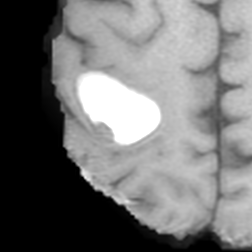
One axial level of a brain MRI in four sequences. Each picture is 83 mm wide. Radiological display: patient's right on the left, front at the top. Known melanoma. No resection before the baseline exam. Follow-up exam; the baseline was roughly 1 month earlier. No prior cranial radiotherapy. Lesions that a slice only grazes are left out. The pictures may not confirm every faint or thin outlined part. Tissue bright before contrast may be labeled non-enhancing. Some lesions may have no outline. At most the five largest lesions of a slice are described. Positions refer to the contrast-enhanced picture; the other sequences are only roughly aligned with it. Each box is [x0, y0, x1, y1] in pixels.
Pre-contrast T1-weighted image.
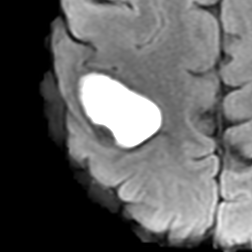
FLAIR image.
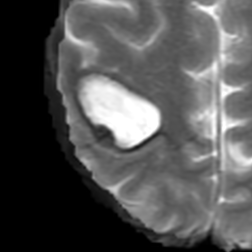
T2-weighted image.
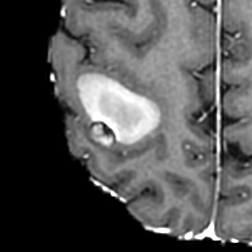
Contrast-enhanced T1-weighted image.
Findings: In the right frontoparietal region there is a metastasis, 32 × 21 mm. It has a part labeled non-enhancing. No surrounding edema is seen on this slice. Position: box [77, 73, 162, 148].
Impression: Metastatic lesion in the right frontoparietal region.